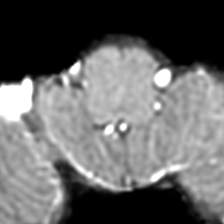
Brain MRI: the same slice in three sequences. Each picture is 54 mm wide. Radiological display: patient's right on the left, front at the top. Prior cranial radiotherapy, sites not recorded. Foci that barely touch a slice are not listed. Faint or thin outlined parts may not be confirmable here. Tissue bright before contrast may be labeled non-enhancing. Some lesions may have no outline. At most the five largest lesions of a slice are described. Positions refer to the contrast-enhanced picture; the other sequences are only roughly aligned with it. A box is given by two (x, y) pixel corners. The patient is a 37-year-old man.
Post-contrast T1-weighted image.
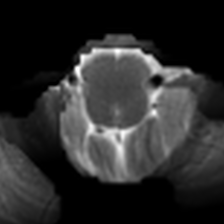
T2-weighted image.
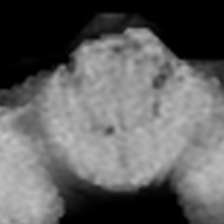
Unenhanced T1-weighted image.
Findings: A faint lesion in the right cerebellar hemisphere measures 9 × 7 mm. In the picture: box (45, 87)-(78, 120).
Impression: Faint lesion in the right cerebellar hemisphere.